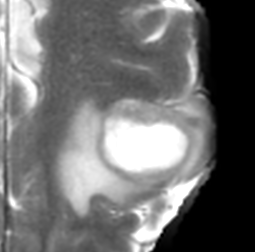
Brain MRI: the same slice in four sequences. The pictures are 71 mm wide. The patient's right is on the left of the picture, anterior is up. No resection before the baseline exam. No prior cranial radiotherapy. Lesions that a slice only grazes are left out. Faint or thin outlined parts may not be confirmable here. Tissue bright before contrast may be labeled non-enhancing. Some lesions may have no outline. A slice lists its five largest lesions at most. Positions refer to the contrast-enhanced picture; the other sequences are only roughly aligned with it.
T2-weighted image.
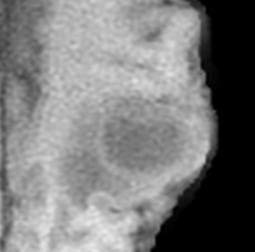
Pre-contrast T1-weighted image.
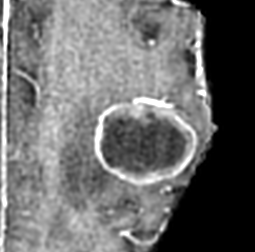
T1-weighted post-gadolinium image.
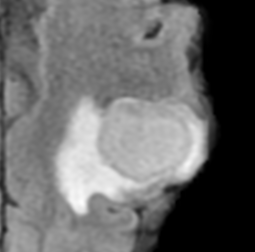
FLAIR image.
A centrally non-enhancing metastasis in the left frontoparietal region measures 30 × 26 mm. It enhances as a rim around a non-enhancing center. Surrounding edema measures 33 × 27 mm on this slice.